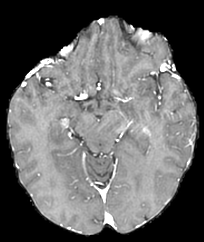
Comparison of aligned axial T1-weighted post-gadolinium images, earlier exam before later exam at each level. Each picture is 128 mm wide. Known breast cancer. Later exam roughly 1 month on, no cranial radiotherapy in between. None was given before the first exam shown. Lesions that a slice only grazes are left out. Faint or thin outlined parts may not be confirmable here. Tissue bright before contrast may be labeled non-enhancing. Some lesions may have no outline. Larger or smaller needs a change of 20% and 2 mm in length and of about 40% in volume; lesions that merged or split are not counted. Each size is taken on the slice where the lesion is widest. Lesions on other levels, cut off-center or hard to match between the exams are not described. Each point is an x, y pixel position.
Level 1, earlier: no lesion outlined.
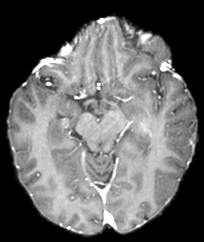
Level 1, later: the lesion in the paramedian frontal region was not there before and measures 2 mm, (108, 78).
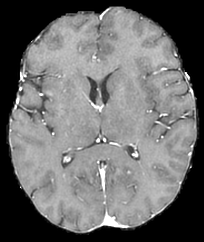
Level 2, earlier: lesion in the right fronto-insular region, 6 mm, faint, (49, 92).
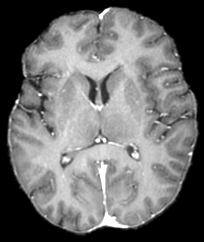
Level 2, later: the lesion in the right fronto-insular region is smaller: 3 mm, previously 6 mm (volume 0.03 to 0.01 mL), (49, 93).
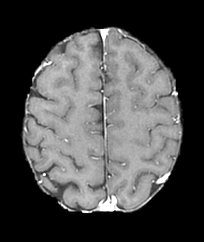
Level 3, earlier: lesion in the right frontoparietal region, 7 mm, faint, (90, 146).
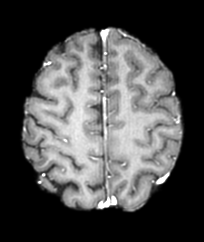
Level 3, later: the lesion in the right frontoparietal region has a volume of 0.04 mL, previously 0.04 mL, parts at (88, 147) and (96, 149).
Findings: Among the lesions described: one smaller and one new.